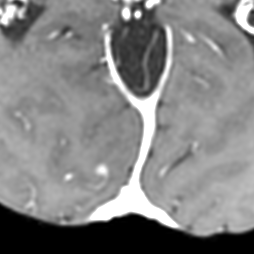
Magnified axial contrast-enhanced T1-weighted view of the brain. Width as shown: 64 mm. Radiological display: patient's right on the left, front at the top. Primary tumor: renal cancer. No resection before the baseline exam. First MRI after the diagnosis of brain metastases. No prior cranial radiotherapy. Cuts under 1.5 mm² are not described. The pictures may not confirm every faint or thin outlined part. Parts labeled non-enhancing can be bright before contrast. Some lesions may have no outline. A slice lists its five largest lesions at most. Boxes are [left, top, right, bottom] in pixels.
- A metastasis near the tentorium on the right measures 4 mm. Location in the picture: box [94, 162, 108, 175].